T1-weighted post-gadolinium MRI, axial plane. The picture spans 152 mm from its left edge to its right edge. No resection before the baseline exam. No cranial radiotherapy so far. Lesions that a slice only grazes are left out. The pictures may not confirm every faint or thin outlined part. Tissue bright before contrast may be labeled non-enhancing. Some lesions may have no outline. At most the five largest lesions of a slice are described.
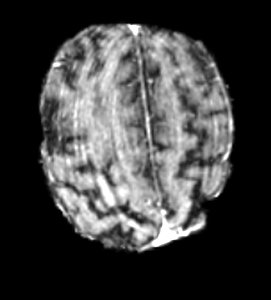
{"lesion 1": "enhancing metastasis near the midline, 5 × 4 mm"}